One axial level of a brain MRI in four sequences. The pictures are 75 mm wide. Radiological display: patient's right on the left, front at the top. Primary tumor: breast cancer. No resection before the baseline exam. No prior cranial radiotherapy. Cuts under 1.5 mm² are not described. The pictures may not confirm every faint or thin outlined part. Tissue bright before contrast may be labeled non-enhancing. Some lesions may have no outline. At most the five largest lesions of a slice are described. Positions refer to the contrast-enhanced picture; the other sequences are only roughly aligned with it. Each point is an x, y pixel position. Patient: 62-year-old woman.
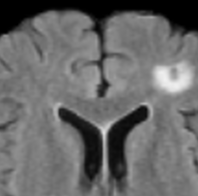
T2 FLAIR image.
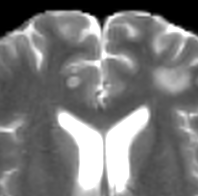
T2-weighted image.
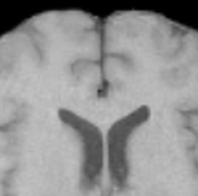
Unenhanced T1-weighted image.
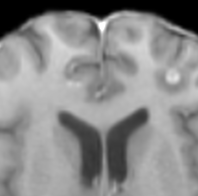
T1-weighted post-gadolinium image.
- A poorly enhancing lesion, 6 × 2 mm, lies in the right frontal lobe. Location in the picture: (69, 83).
- A lesion, 7 × 6 mm, lies in the left frontal lobe. It barely stands out from the surrounding brain here. Surrounding edema measures 17 × 13 mm on this slice. Location in the picture: (172, 77).